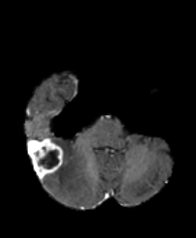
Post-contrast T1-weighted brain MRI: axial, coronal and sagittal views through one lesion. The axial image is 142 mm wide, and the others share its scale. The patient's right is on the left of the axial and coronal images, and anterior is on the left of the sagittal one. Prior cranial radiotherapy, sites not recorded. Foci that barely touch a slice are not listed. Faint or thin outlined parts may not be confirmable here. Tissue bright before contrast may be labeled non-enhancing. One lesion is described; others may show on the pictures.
Axial: 28 × 24 mm.
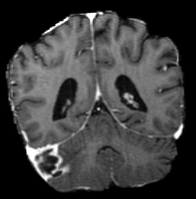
Coronal: 30 × 25 mm.
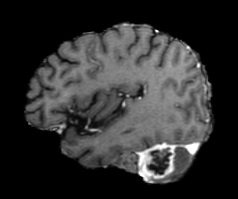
Sagittal: 29 × 27 mm.
Findings: There is a ring-enhancing metastasis near the tentorium on the right. Overall size: 28 × 24 mm axially, 25 mm craniocaudally; volume 7.8 mL. The non-enhancing core makes up 31% of its volume.